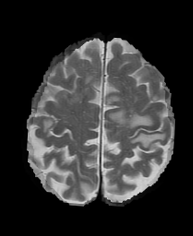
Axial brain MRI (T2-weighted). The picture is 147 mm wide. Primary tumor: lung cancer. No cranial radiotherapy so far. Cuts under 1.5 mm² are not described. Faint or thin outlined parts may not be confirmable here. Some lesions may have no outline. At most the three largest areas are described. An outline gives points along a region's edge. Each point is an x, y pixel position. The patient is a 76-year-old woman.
{"edema 1": "39 × 19 mm in the paramedian frontal region; outline 112,94 117,94 123,98 124,104 127,109 126,115 129,118 130,118 135,113 149,114 153,119 154,124 152,126 132,127 128,124 120,124 108,117 109,112 112,110 115,110 119,107 119,105 114,103 114,100 110,97", "edema 2": "29 × 13 mm; outline 164,131 168,133 165,141 157,141 145,148 139,143 131,142 132,138 140,132 155,133", "edema 3": "12 × 10 mm; outline 42,119 51,119 53,121 53,126 49,129 47,133 42,131 43,128 41,123"}